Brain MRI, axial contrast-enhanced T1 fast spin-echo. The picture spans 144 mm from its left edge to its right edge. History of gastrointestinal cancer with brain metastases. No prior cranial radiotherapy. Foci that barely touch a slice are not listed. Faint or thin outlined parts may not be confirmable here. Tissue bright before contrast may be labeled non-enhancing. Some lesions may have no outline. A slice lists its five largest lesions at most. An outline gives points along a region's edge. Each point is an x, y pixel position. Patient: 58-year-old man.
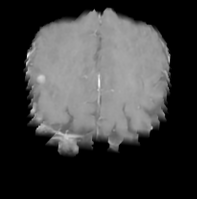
Findings: A poorly enhancing lesion in the right frontal lobe measures 8 × 6 mm. Location in the picture: outline 37,75 42,75 47,81 45,83 40,83 36,79.
Impression: Poorly enhancing lesion in the right frontal lobe.